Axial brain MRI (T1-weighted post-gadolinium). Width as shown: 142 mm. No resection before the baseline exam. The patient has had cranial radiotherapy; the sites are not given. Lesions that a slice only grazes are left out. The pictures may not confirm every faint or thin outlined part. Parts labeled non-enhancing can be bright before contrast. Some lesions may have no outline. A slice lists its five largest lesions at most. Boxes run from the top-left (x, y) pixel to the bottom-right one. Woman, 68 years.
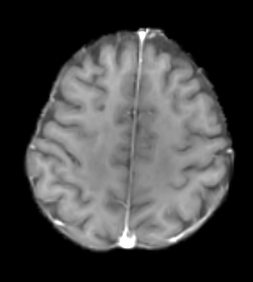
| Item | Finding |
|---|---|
| Cavity | in the right frontal lobe, 5 mm; box (98, 105) to (105, 110) |